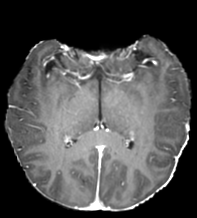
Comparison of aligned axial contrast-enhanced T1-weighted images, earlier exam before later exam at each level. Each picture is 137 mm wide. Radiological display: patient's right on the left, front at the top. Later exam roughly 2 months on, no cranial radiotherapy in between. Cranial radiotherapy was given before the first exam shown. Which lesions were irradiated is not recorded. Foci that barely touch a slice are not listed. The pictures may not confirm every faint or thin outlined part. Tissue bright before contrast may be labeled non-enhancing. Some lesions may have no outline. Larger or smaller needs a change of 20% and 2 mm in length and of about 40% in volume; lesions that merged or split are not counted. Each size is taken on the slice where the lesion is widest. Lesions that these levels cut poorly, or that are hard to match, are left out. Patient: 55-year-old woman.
Level 1, earlier: lesion over the paramedian frontal region, 19 mm.
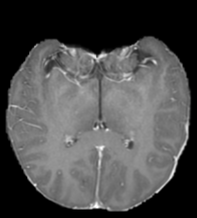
Level 1, later: the lesion over the paramedian frontal region measures 16 mm, previously 19 mm (volume 0.24 to 0.15 mL).
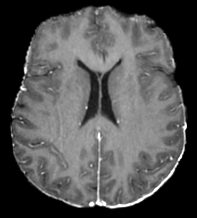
Level 2, earlier: lesion over the left cerebral hemisphere, 112 mm; lesion over the right cerebral hemisphere, 45 mm.
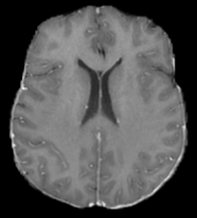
Level 2, later: the lesion over the left cerebral hemisphere measures 106 mm against 112 mm before (volume 15 to 19 mL); the lesion over the right cerebral hemisphere has a volume of 13 mL, previously 7.3 mL.
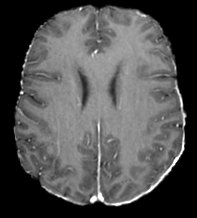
Level 3, earlier: lesion over the left cerebral hemisphere, 112 mm; lesion over the right cerebral hemisphere, 45 mm.
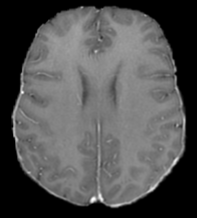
Level 3, later: the lesion over the left cerebral hemisphere measures 106 mm, previously 112 mm (volume 15 to 19 mL); the lesion over the right cerebral hemisphere has a volume of 13 mL, previously 7.3 mL.
{"outlined metastases": "4 earlier, 3 later", "their volume": "22 to 32 mL"}